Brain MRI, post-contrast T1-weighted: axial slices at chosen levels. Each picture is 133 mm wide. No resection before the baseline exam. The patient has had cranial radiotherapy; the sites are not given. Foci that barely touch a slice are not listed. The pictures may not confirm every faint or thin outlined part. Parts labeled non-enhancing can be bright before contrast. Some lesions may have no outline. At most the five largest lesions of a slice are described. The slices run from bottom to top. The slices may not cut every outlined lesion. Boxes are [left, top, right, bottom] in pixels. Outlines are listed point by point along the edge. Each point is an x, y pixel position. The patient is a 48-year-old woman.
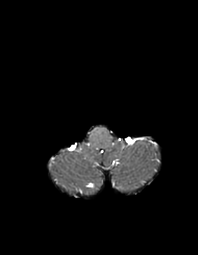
Slice 1: Enhancing metastasis in the right cerebellar hemisphere, 7 × 5 mm, outline 89,182 93,182 95,184 95,187 94,188 85,187.
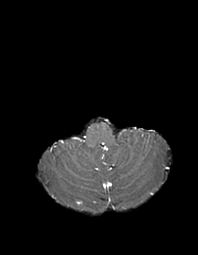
Slice 2: Metastasis in the right cerebellar hemisphere, 4 mm, box [76, 201, 82, 205]; enhancing lesion in the right medial cerebellum, 2 mm, box [94, 201, 96, 203].
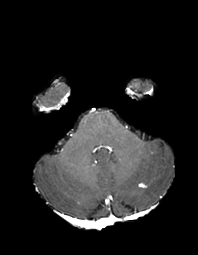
Slice 3: Enhancing metastasis at the surface of the right cerebellar hemisphere, 2 mm, box [58, 143, 61, 145]; enhancing lesion in the left cerebellar hemisphere, 7 × 4 mm, outline 141,182 148,186 147,188 138,187 137,185; enhancing lesion in the left cerebellar hemisphere, 2 mm, box [151, 151, 153, 154].
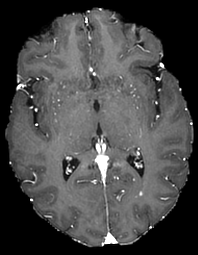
Slice 4: Enhancing nodule in the left parieto-occipital region, 2 mm, box [132, 178, 135, 181]; lesion in the left parieto-occipital region, 2 mm, box [135, 196, 137, 199]; metastasis in the left parieto-occipital region, 3 mm, box [138, 191, 143, 196].
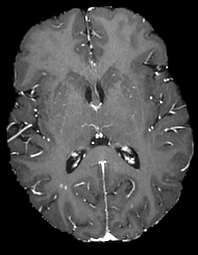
Slice 5: Enhancing metastasis in the right parietal lobe, 6 × 3 mm in two parts, parts at box [59, 184, 62, 187] and box [64, 185, 68, 189]; enhancing lesion in the left parieto-occipital region, 2 mm, box [130, 205, 133, 208].
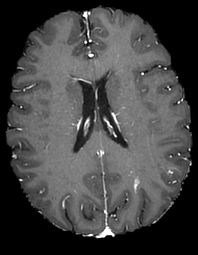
Slice 6: Enhancing nodule in the right cerebral hemisphere, 3 mm, box [74, 78, 77, 82]; poorly enhancing lesion in the right parietal lobe, 2 mm, box [74, 190, 76, 192]; lesion in the left frontal lobe, 3 mm, box [117, 54, 120, 57]; enhancing metastasis in the left parietal lobe, 10 × 5 mm, outline 135,178 139,178 141,181 141,183 137,186 136,188 136,192 135,190 134,189 134,179.
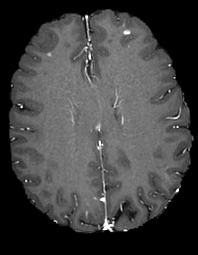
Slice 7: Metastasis in the right frontal lobe, 4 mm, box [47, 52, 52, 57]; metastasis in the right parieto-occipital region, 5 mm, box [85, 210, 89, 217]; metastasis in the paramedian parietal region, 3 mm, box [100, 198, 104, 202]; enhancing lesion in the left frontal lobe, 6 × 4 mm, outline 125,29 130,29 131,33 129,35 124,35 123,34 123,31 124,31; faint lesion in the left frontal lobe, 3 mm, box [127, 46, 131, 49] (seven outlined lesions in all).
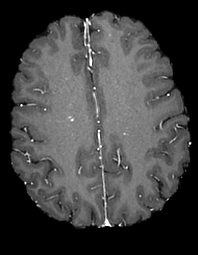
Slice 8: Enhancing metastasis in the right cerebral hemisphere, 5 mm, box [68, 116, 74, 122]; faint lesion in the right parieto-occipital region, 2 mm, box [79, 224, 81, 226]; metastasis in the left cerebral hemisphere, 3 mm, box [123, 132, 127, 135].
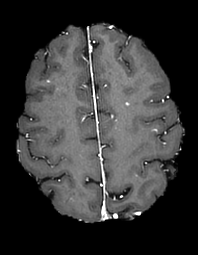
Slice 9: Enhancing metastasis in the right frontal lobe, 3 mm, box [47, 79, 51, 83]; faint lesion in the right parietal lobe, 2 mm, box [73, 200, 75, 202]; metastasis in the left frontal lobe, 4 mm, box [125, 102, 130, 106]; faint lesion in the left parietal lobe, 3 mm, box [135, 174, 138, 177]; metastatic lesion in the left frontoparietal region, 4 mm, box [153, 129, 158, 132].
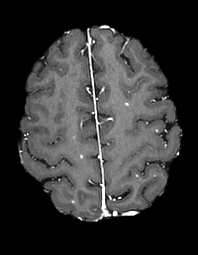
Slice 10: Metastasis in the right parietal lobe, 3 mm, box [71, 200, 75, 204]; enhancing nodule in the right frontoparietal region, 3 mm, box [80, 154, 83, 159]; enhancing metastasis in the left frontal lobe, 4 mm, box [125, 102, 130, 106]; enhancing lesion in the left parietal lobe, 3 mm, box [135, 174, 138, 177]; enhancing lesion in the left frontoparietal region, 2 mm, box [155, 129, 158, 132] (seven outlined lesions in all).
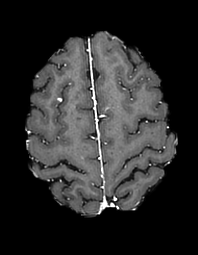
Slice 11: Enhancing metastasis in the right frontal lobe, 4 mm, box [57, 97, 63, 102].
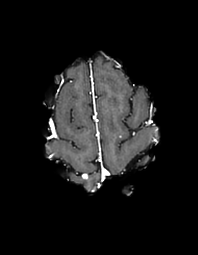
Slice 12: Enhancing metastasis in the right frontoparietal region, 6 × 4 mm, outline 82,174 88,174 89,178 82,179 81,176.
Outlined metastases on these slices: 35. The largest by volume lies in the left parietal lobe and measures 10 × 5 mm.